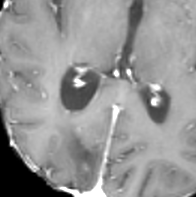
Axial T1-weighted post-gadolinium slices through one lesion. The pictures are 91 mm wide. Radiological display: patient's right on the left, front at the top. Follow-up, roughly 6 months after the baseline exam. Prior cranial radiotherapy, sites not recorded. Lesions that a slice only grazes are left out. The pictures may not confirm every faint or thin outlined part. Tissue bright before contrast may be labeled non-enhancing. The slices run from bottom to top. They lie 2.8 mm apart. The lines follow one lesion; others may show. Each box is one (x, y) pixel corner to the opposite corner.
Slice 1: the lesion has no outline here.
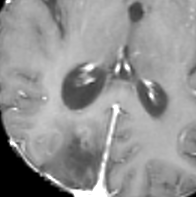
Slice 2: 12 mm long and up to 3 mm thick, faint, box (76, 124) to (92, 149).
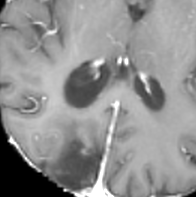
Slice 3: 13 mm long and up to 4 mm thick, faint, box (76, 129) to (93, 155).
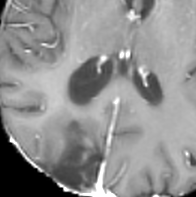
Slice 4: 12 mm long and up to 4 mm thick, faint, box (82, 135) to (93, 159).
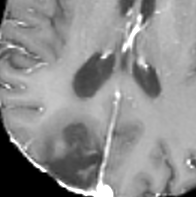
Slice 5: 4 mm, faint, box (88, 150) to (96, 154).
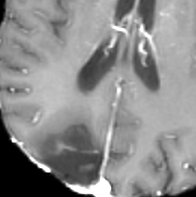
Slice 6: 2 mm, faint, box (93, 150) to (97, 153).
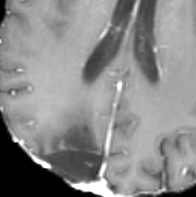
Slice 7: the lesion has no outline here.
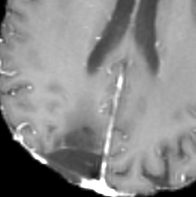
Slice 8: the lesion has no outline here.
Findings: There is enhancing tissue at the cavity margin in the right parieto-occipital region. It extends over 13 mm in the axial plane and 16 mm in height; volume 0.33 mL.